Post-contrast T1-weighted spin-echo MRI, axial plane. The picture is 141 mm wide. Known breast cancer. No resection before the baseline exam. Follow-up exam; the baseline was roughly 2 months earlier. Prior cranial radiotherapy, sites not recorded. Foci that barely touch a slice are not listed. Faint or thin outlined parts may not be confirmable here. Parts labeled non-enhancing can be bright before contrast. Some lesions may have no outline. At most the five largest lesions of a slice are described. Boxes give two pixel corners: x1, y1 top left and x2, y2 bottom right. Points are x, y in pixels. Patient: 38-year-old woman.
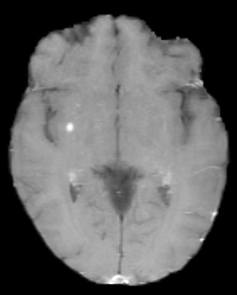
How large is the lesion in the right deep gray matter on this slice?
About 7 × 6 mm.
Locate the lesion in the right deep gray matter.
Box x1=65 y1=121 x2=74 y2=133.